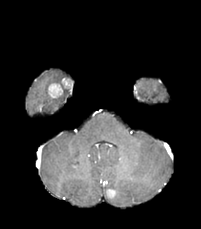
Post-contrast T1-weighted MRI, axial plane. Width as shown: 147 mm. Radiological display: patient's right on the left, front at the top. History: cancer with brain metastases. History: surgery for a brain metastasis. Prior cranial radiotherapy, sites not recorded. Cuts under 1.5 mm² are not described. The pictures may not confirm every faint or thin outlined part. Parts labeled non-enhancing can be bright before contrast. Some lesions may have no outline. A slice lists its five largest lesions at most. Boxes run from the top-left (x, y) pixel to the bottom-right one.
- Two lesions are outlined on this slice.
- In the right temporal lobe there is an enhancing metastasis, 21 × 13 mm. Position: box (48, 77) to (73, 99).
- A metastatic lesion, 9 × 9 mm, lies in the left medial cerebellum. In the picture: box (106, 189) to (117, 200).